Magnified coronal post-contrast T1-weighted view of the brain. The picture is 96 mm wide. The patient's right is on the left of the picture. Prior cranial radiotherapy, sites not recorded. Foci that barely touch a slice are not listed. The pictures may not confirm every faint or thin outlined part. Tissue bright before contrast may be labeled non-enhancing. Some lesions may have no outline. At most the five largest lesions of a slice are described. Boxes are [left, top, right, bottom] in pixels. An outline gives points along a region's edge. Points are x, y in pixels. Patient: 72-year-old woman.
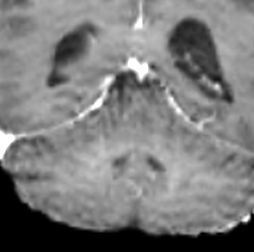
Findings: An enhancing lesion in the right parieto-occipital region measures 6 × 5 mm. Position: outline 106,77 112,78 109,89 100,90 99,80. In the cerebellum near the midline there is a faint lesion, 3 mm. Location in the picture: box [149, 171, 155, 179].
Impression: Multiple brain metastases.